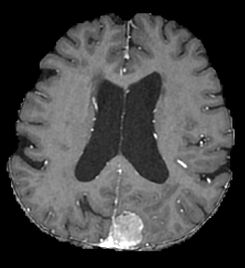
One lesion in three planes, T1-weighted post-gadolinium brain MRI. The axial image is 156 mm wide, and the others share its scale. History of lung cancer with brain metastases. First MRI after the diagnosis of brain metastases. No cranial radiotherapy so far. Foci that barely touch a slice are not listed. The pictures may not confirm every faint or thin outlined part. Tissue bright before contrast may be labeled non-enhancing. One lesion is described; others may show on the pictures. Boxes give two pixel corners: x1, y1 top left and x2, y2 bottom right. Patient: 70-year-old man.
Axial: 26 × 22 mm, box x1=111 y1=211 x2=144 y2=250.
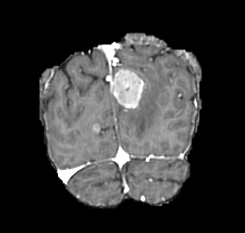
Coronal: 28 × 22 mm, box x1=111 y1=68 x2=145 y2=109.
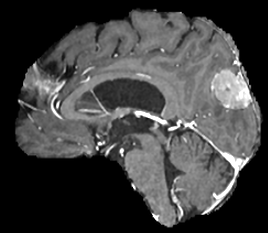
Sagittal: 30 × 23 mm, box x1=210 y1=68 x2=252 y2=110.
{"lesion": "metastasis in the left parieto-occipital region", "size": "26 × 22 mm axial, 27 mm high, 7.1 mL"}